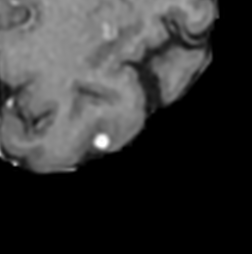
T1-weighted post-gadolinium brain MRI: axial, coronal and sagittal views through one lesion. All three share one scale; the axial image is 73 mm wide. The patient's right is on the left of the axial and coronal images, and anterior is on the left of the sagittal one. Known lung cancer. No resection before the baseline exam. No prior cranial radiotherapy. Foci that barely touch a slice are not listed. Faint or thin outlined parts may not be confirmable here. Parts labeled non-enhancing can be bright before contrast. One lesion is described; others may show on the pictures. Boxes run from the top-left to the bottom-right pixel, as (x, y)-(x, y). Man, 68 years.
Axial: 6 × 5 mm, box (93, 132)-(111, 149).
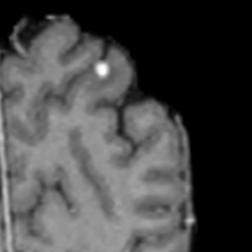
Coronal: 6 × 5 mm, box (93, 60)-(111, 77).
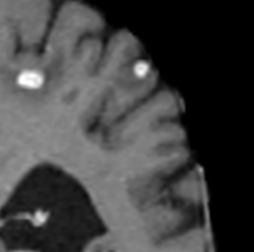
Sagittal: 5 × 5 mm, box (132, 60)-(149, 77).
Findings: There is an enhancing lesion in the left parietal lobe. Overall size: 6 × 5 mm axially, 5 mm craniocaudally; volume 0.07 mL.